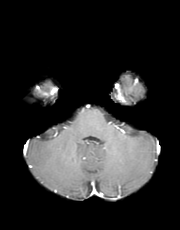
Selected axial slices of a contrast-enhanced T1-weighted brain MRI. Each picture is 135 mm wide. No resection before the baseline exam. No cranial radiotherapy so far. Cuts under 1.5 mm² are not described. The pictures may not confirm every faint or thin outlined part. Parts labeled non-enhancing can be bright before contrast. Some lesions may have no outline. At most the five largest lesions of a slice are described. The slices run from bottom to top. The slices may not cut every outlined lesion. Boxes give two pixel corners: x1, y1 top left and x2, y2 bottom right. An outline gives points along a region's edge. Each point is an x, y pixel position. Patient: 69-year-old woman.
Slice 1: No metastasis is outlined at this level.
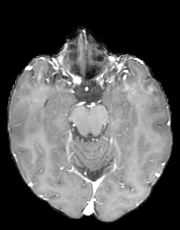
Slice 2: No lesion marked on this slice.
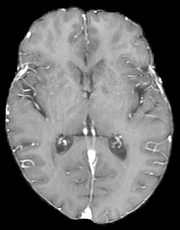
Slice 3: No metastasis is outlined at this level.
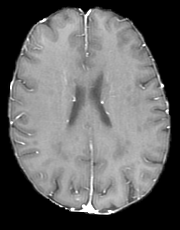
Slice 4: Enhancing lesion in the right parieto-occipital region, 3 mm, box x1=76 y1=199 x2=80 y2=201.
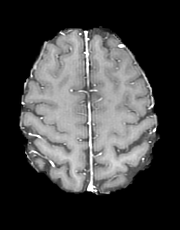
Slice 5: No lesion marked on this slice.
{"metastasis": "single, 3 mm in the right parieto-occipital region, 0.02 mL"}